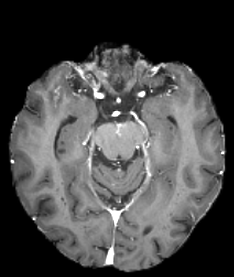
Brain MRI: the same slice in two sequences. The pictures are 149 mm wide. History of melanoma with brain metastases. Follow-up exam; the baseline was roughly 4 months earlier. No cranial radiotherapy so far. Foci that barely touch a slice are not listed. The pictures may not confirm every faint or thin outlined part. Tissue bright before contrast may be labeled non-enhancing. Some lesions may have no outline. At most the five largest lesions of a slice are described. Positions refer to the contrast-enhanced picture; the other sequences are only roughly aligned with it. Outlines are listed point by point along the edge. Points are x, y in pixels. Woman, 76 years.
T1-weighted post-gadolinium image.
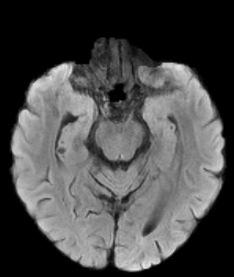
T2 FLAIR image.
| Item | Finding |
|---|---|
| Lesion 1 | lesion in the right temporal lobe, 14 × 4 mm in two parts, faint; parts at outline (59, 94) (59, 100) (56, 104) (55, 107) (55, 102) (53, 97) (57, 96) and outline (60, 85) (61, 88) (55, 92) (55, 89) |
| Lesion 2 | enhancing nodule in the posterior fossa, near the midline, 8 × 5 mm, no edema outlined; outline (117, 124) (121, 124) (122, 125) (122, 127) (120, 127) (119, 128) (119, 132) (121, 133) (121, 137) (118, 137) (118, 135) (116, 133) (116, 130) (118, 129) (118, 127) |